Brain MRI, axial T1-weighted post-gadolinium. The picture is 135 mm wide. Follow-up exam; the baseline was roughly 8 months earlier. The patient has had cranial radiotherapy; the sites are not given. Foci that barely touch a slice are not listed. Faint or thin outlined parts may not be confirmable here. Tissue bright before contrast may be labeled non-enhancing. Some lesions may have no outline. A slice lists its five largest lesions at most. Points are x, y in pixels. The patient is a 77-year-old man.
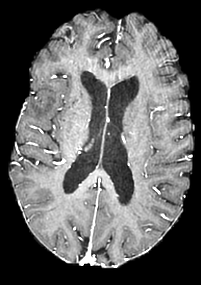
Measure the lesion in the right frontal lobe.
About 13 × 10 mm.
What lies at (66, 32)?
A centrally non-enhancing metastasis, 13 × 10 mm, lies in the right frontal lobe. It is ring-enhancing.
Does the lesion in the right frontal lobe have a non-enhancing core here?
Yes, a non-enhancing core is outlined in it.